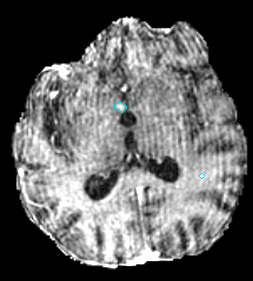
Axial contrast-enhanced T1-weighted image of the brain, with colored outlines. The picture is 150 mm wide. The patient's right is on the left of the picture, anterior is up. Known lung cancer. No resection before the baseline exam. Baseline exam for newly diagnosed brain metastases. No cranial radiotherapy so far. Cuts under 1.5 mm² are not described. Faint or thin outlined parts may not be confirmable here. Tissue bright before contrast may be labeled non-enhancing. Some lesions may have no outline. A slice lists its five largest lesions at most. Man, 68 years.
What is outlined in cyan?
Near the midline there is an enhancing metastasis, 7 × 5 mm. A metastasis in the left parietal lobe measures 2 mm.